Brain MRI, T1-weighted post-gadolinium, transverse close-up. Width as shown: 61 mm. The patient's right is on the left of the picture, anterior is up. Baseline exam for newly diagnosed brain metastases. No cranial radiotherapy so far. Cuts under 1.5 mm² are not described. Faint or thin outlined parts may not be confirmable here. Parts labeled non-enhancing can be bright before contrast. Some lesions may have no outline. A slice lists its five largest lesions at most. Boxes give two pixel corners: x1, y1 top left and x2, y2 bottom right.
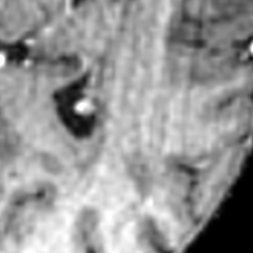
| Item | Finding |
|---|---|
| Lesion 1 | lesion in the left parietal lobe, 3 mm, faint; box x1=97 y1=164 x2=107 y2=176 |